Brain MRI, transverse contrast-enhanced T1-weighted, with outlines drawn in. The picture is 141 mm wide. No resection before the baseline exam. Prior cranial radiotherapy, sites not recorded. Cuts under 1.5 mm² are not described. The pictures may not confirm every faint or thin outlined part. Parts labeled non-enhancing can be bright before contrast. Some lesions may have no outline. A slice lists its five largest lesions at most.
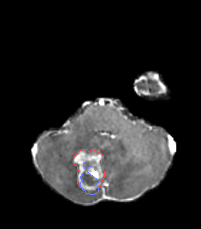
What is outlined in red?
A ring-enhancing lesion in the right cerebellar hemisphere measures 32 × 22 mm. It enhances as a rim around a non-enhancing center.
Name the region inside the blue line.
The non-enhancing core, 23 × 13 mm.